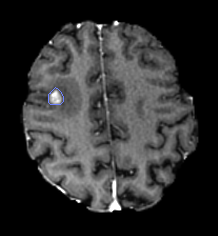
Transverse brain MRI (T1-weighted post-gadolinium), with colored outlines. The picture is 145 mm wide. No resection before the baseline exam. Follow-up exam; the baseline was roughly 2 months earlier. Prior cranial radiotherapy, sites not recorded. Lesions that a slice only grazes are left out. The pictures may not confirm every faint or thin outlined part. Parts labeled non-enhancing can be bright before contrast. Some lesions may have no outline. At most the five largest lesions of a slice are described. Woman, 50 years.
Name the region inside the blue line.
An enhancing lesion, 11 × 10 mm, lies in the right frontal lobe.